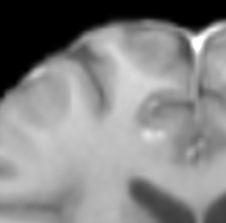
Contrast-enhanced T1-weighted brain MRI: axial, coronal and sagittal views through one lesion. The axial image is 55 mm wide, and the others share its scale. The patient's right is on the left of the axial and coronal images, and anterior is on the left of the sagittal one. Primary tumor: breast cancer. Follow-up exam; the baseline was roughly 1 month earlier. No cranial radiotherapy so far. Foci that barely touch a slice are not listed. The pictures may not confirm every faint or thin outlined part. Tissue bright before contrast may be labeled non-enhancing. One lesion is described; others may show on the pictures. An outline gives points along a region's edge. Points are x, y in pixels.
Axial: 6 × 5 mm, faint, outline (148, 126) (154, 131) (165, 132) (167, 136) (159, 144) (149, 144) (141, 137).
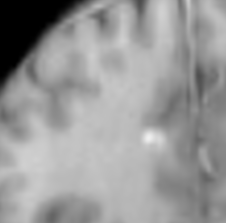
Coronal: 7 × 6 mm, outline (148, 126) (159, 126) (167, 134) (166, 146) (141, 146) (141, 133).
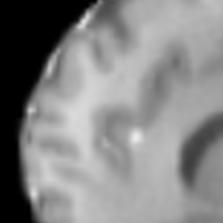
Sagittal: 5 × 5 mm, outline (134, 125) (145, 128) (145, 142) (138, 147) (125, 142).
- The images show an enhancing nodule in the right frontal lobe.
- It measures 6 × 5 mm in the axial plane and 5 mm in total height, with a volume of 0.07 mL.